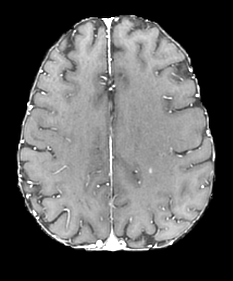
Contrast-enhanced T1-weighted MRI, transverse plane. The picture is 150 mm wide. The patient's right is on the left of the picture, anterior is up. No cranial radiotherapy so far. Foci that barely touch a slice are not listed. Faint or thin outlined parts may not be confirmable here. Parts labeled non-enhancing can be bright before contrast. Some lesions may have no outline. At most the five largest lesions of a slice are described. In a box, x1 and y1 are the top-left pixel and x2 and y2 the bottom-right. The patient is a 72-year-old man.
{"lesion 1": "enhancing metastasis in the left frontoparietal region, 5 mm; box x1=148 y1=167 x2=153 y2=174"}